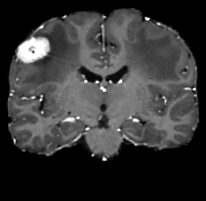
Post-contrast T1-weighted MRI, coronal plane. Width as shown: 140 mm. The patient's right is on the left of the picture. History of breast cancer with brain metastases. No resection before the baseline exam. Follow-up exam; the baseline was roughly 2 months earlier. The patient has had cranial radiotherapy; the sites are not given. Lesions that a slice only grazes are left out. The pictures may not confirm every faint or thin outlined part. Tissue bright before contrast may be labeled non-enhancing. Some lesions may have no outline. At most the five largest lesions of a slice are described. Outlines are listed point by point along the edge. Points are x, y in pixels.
Findings: A metastasis in the right frontoparietal region measures 25 × 18 mm. It is partly non-enhancing. Location in the picture: outline (31, 37) (46, 37) (52, 50) (40, 61) (24, 65) (15, 56) (17, 48).
Impression: Metastasis in the right frontoparietal region.